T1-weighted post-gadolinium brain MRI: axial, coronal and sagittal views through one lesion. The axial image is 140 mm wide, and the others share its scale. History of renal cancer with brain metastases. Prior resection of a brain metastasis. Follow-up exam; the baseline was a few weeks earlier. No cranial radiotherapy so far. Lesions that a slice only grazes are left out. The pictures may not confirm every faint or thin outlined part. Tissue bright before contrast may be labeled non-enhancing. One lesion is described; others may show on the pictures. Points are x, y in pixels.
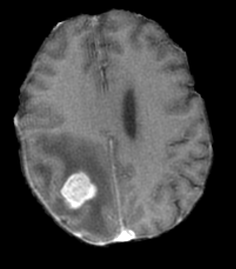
Axial: 26 × 22 mm, (78, 189).
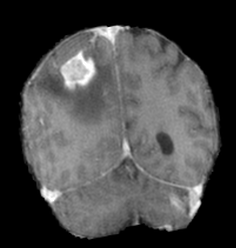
Coronal: 27 × 23 mm, (79, 71).
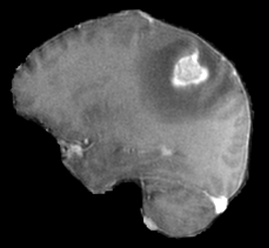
Sagittal: 28 × 24 mm, (188, 72).
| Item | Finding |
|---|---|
| Lesion | metastasis in the right frontoparietal region |
| Size | 26 × 22 mm axial, 26 mm high, 5.5 mL |